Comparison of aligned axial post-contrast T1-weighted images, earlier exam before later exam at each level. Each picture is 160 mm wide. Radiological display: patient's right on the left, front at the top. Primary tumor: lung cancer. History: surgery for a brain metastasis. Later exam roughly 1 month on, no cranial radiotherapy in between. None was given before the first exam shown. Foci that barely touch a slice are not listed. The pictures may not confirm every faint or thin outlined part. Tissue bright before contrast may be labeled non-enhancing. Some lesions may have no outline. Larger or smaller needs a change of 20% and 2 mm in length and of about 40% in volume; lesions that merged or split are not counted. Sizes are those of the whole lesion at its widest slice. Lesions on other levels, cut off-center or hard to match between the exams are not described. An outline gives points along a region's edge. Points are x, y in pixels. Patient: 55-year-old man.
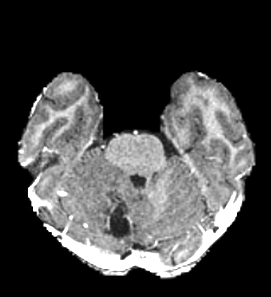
Level 1, earlier: no lesion outlined.
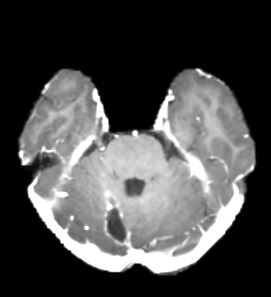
Level 1, later: the lesion on the right is new, measuring 6 mm, outline 97,139 101,139 103,143 103,145 100,147 97,146 95,143 95,140.
- Outlined metastases on the whole exam: none earlier, one now.
- Their volume is 0.04 mL, previously 0 mL.
- Among the lesions described: one new.